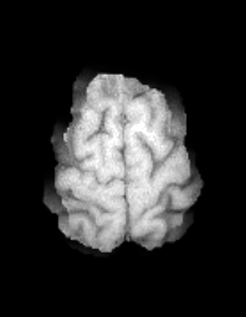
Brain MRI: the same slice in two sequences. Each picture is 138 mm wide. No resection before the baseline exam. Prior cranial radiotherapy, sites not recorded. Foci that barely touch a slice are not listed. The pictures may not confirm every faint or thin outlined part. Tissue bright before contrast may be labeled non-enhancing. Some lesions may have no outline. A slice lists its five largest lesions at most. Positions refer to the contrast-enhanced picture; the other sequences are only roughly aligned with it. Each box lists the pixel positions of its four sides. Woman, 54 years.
Pre-contrast T1-weighted image.
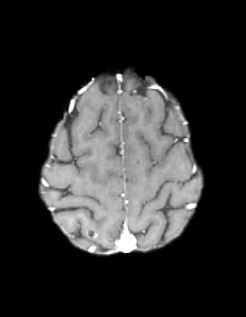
T1-weighted post-gadolinium image.
- A lesion in the right parietal lobe measures 7 × 5 mm. Position: box left=87, top=230, right=99, bottom=238.